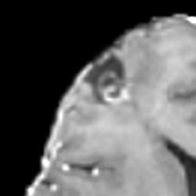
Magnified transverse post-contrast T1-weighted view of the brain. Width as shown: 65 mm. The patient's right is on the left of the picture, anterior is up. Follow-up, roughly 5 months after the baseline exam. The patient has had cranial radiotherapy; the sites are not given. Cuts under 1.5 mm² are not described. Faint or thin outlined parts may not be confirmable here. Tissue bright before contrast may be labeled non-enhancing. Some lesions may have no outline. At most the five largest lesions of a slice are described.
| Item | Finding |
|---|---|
| Cavity | in the right frontal lobe, 18 × 16 mm |
| Lesion 1 | enhancement along the surgical cavity in the right frontal lobe, 8 × 4 mm |